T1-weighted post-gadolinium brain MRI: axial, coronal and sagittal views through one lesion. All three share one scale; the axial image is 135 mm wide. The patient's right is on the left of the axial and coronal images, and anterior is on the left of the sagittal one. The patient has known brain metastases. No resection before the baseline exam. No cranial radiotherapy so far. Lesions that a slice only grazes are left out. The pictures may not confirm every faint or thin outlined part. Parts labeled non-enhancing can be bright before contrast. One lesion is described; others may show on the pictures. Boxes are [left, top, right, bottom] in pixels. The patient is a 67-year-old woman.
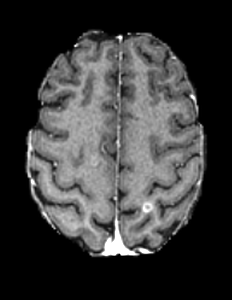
Axial: 8 × 7 mm, box [141, 201, 153, 213].
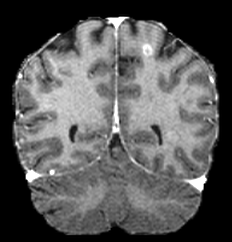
Coronal: 12 × 8 mm, box [141, 43, 153, 64].
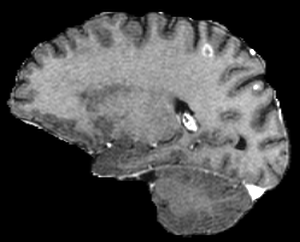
Sagittal: 13 × 8 mm, box [201, 43, 213, 65].
There is a metastasis in the left frontoparietal region. Overall size: 8 × 7 mm axially, 13 mm craniocaudally; volume 0.27 mL. The part labeled non-enhancing makes up 40% of its volume.